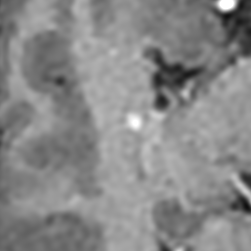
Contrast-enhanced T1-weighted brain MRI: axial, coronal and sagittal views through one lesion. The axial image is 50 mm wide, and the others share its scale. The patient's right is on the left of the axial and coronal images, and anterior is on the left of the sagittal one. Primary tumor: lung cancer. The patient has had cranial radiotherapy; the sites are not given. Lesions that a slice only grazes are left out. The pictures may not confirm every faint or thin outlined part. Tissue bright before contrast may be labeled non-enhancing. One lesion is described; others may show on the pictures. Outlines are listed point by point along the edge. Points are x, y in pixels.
Axial: 5 × 4 mm, outline 132,111 142,117 142,128 132,138 124,129 124,119.
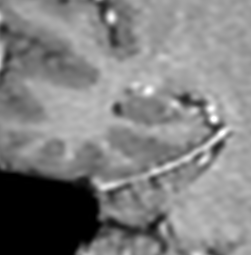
Coronal: 5 × 3 mm, outline 129,65 138,67 140,86 134,90 124,84.
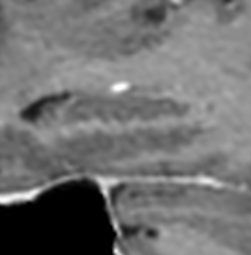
Sagittal: 7 × 4 mm, outline 129,65 138,70 137,86 126,93 112,93 110,84 119,81.
The images show a metastasis in the right cerebral hemisphere. It measures 5 × 4 mm in the axial plane and 6 mm in total height, with a volume of 0.04 mL. The part labeled non-enhancing makes up 61% of its volume.